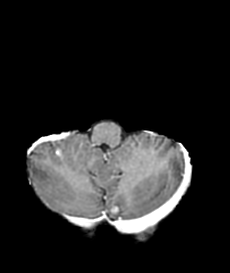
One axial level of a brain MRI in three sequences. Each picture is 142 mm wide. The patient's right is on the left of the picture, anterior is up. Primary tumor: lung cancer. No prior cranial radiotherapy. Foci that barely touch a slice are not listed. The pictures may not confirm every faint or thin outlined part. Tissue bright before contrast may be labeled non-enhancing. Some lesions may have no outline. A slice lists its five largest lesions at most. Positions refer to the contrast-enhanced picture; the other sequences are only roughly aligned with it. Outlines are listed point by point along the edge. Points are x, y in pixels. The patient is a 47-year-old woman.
T1-weighted post-gadolinium image.
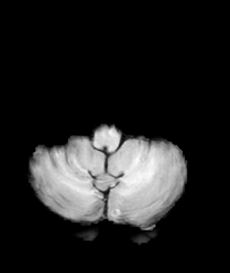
Pre-contrast T1-weighted image.
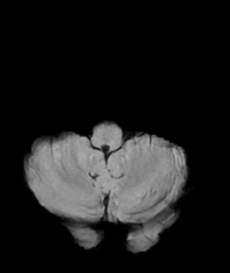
T2 FLAIR image.
- Two lesions are outlined on this slice.
- In the right cerebellar hemisphere there is a metastasis, 6 × 4 mm. Location in the picture: outline 56,149 61,150 61,157 56,156 55,154.
- There is an enhancing nodule in the cerebellum near the midline, measuring 6 × 6 mm. In the picture: outline 114,206 117,206 119,209 119,212 116,215 110,212 110,209.